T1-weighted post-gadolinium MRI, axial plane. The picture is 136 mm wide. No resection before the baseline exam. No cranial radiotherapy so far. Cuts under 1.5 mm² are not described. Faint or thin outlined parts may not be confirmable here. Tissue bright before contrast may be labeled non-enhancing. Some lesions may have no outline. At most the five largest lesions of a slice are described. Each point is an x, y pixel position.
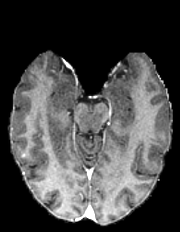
An enhancing metastasis, 4 mm, lies in the right temporal lobe. In the picture: (23, 155). A faint lesion, 2 mm, lies in the left temporal lobe. Position: (148, 133).